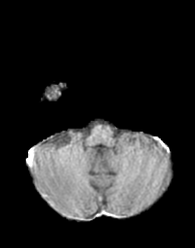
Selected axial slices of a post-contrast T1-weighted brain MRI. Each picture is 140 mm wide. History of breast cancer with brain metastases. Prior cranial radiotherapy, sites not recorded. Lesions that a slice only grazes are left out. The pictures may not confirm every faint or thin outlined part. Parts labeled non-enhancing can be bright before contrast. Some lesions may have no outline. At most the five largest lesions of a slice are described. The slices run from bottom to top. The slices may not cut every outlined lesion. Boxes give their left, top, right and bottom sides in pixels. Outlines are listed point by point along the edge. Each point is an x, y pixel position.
Slice 1: No metastasis recorded here.
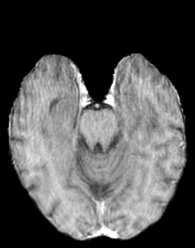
Slice 2: No metastasis recorded here.
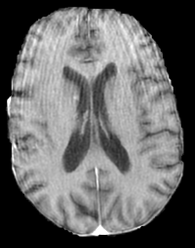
Slice 3: Enhancing lesion in the right deep gray matter, 5 mm.
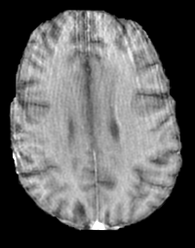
Slice 4: Surgical cavity in the right frontoparietal region, 18 × 8 mm.
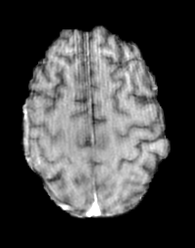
Slice 5: No metastasis is outlined at this level.
Findings: A single metastasis is outlined in the right deep gray matter: 5 mm, 0.04 mL. Surgical cavity in the right frontoparietal region, 18 × 8 mm, with no outlined tumor touching it.